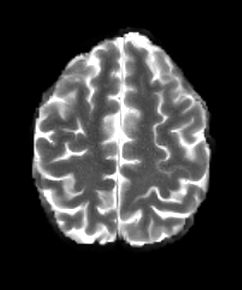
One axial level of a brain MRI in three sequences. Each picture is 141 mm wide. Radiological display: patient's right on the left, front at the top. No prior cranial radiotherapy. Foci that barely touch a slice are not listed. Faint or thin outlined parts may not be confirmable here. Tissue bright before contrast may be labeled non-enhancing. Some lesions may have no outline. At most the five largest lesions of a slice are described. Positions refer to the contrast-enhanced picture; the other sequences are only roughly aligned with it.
T2-weighted image.
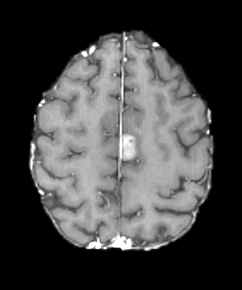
T1-weighted post-gadolinium image.
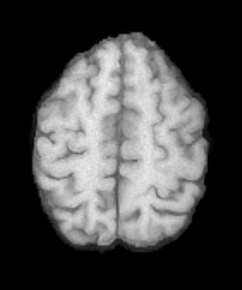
Pre-contrast T1-weighted image.
- There is a metastasis in the left cerebral hemisphere, measuring 16 × 10 mm.